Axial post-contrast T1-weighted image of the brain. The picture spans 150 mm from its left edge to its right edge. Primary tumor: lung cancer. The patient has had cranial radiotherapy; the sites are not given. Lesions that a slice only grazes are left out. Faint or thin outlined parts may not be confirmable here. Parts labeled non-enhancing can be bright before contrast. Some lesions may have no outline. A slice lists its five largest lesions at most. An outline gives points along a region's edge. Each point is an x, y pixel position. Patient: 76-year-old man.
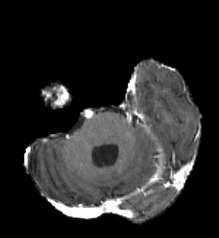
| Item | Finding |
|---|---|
| Lesion 1 | enhancing nodule in the left posterior fossa, 5 × 4 mm; outline 127,116 131,117 131,123 127,123 |